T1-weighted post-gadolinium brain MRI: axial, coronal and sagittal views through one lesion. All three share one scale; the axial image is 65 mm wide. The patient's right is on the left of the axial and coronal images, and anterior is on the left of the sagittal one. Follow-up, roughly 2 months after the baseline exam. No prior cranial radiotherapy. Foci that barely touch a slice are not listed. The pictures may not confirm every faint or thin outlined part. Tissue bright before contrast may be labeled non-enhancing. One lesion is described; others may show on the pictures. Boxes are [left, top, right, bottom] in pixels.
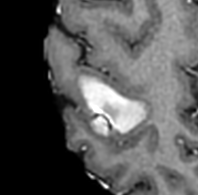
Axial: 26 × 17 mm, box [80, 76, 150, 135].
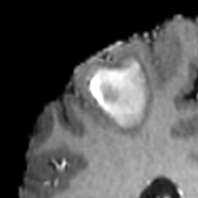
Coronal: 25 × 20 mm, box [93, 64, 150, 137].
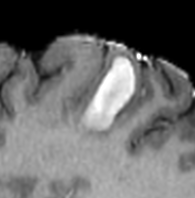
Sagittal: 30 × 14 mm, box [80, 59, 135, 144].
The images show a metastasis in the right frontoparietal region. It measures 26 × 17 mm in the axial plane and 28 mm in total height, with a volume of 4.3 mL. The part labeled non-enhancing makes up 97% of its volume.